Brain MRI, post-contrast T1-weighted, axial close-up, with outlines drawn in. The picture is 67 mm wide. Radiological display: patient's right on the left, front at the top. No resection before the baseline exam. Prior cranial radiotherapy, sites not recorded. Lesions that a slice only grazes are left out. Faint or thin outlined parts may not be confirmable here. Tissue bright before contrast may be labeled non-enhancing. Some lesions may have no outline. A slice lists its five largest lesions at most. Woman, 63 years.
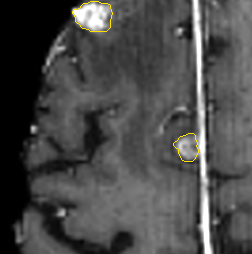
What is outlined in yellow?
In the right frontal lobe there is an enhancing nodule, 11 × 9 mm. An enhancing lesion, 8 × 7 mm, lies in the paramedian frontal region.